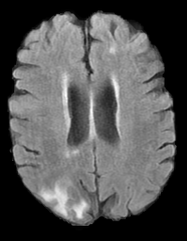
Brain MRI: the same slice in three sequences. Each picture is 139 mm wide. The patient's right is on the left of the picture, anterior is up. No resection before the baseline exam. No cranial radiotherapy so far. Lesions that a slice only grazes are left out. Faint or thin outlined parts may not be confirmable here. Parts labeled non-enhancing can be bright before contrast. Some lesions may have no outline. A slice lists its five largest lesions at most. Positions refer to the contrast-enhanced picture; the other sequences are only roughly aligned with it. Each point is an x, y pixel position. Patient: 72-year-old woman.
FLAIR image.
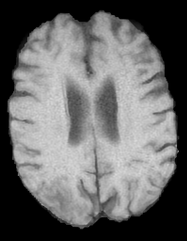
Pre-contrast T1-weighted image.
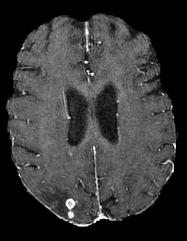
Post-contrast T1-weighted image.
- This slice shows two metastases.
- In the right parieto-occipital region there is a metastasis, 15 × 8 mm. A small part of it does not enhance. Bright T2/FLAIR signal (edema) of 30 × 25 mm surrounds it. Position: (70, 203).
- In the right parietal lobe there is an enhancing lesion, 4 mm. Surrounding edema measures 8 × 5 mm on this slice. In the picture: (69, 153).